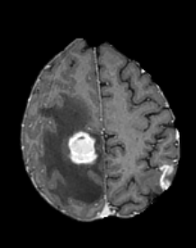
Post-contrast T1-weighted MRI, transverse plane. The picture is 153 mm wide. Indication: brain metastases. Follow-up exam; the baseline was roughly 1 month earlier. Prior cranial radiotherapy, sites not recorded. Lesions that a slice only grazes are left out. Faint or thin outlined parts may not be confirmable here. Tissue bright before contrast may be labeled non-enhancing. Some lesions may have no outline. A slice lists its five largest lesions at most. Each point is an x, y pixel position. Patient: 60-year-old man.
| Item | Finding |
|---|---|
| Cavity | in the left parietal lobe, 19 × 9 mm; (169, 176) |
| Lesion 1 | metastasis in the right cerebral hemisphere, 30 × 26 mm, small non-enhancing parts; (82, 151) |
| Lesion 2 | enhancement along the surgical cavity over the left parietal region, 20 mm long and up to 6 mm thick; (165, 168) |